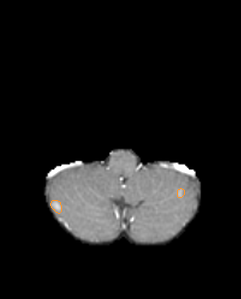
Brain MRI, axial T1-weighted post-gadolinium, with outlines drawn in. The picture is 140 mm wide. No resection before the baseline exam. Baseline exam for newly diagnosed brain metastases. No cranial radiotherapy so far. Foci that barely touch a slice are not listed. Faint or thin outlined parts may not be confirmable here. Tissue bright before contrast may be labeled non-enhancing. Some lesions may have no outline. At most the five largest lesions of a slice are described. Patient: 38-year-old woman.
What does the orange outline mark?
There is a metastasis in the right cerebellar hemisphere, measuring 8 × 6 mm. A poorly enhancing lesion in the left cerebellar hemisphere measures 5 × 4 mm.